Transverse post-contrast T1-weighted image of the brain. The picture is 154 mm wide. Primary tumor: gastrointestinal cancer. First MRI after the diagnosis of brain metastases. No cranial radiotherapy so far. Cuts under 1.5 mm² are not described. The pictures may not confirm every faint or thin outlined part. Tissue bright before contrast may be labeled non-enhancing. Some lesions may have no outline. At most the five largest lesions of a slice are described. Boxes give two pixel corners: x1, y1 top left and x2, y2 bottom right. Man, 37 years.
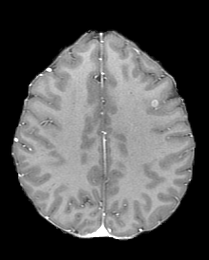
An enhancing metastasis, 7 × 7 mm, lies in the left frontal lobe. Location in the picture: box x1=151 y1=100 x2=159 y2=108.